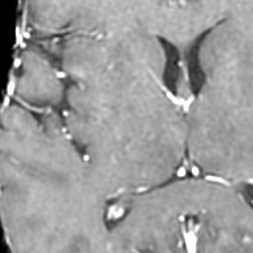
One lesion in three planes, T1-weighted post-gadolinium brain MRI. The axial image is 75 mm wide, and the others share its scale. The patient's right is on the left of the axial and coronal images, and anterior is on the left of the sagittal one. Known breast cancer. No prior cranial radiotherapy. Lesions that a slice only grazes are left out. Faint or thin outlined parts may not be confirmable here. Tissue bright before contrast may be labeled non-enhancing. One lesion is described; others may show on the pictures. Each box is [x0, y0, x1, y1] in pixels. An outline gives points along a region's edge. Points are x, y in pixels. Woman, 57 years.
Axial: 6 × 4 mm, faint, outline 76,64 88,71 85,81 70,74 70,69.
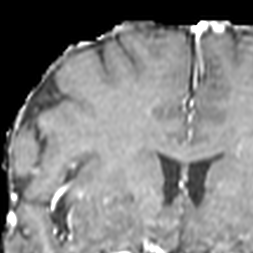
Coronal: 5 mm, box [71, 188, 87, 200].
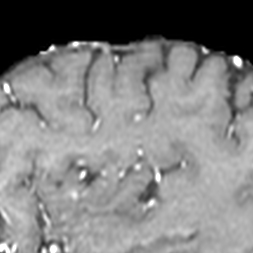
Sagittal: 4 mm, box [65, 188, 79, 200].
There is a metastasis in the right fronto-insular region. Overall size: 6 × 4 mm axially, 4 mm craniocaudally; volume 0.03 mL.